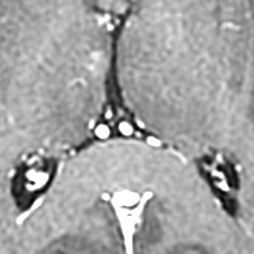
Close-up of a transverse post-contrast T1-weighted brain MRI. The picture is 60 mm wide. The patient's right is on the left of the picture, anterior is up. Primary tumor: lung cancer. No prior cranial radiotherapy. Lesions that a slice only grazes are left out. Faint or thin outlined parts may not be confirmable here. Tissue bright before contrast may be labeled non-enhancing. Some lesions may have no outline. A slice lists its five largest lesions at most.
- Near the midline there is an enhancing metastasis, 7 × 5 mm.